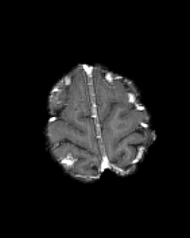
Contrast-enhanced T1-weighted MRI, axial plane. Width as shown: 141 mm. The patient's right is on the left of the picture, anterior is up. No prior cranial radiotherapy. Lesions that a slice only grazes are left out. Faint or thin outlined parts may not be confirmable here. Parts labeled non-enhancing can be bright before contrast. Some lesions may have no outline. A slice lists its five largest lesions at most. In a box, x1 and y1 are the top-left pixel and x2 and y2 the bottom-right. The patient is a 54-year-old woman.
Findings: In the right parietal lobe there is an enhancing lesion, 12 × 9 mm. In the picture: box x1=61 y1=154 x2=77 y2=166.
Impression: Metastatic lesion in the right parietal lobe.